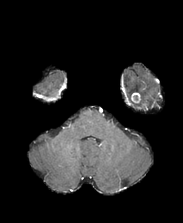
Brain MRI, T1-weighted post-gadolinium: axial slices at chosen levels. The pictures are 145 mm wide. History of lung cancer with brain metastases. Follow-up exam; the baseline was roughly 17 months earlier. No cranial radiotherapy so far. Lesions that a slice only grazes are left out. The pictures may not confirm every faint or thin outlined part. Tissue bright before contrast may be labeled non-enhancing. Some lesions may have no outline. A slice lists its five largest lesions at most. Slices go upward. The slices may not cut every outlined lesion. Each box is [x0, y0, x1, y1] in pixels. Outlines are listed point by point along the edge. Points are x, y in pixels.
Slice 1: Poorly enhancing lesion in the left cerebellar hemisphere, 2 mm, box [116, 170, 118, 172]; enhancing lesion in the left temporal lobe, 10 × 9 mm, outline 133,93 140,93 141,95 140,103 134,103 131,101 131,94.
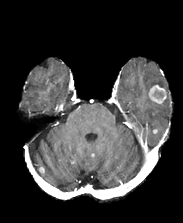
Slice 2: Faint lesion in the right temporal lobe, 3 mm, box [25, 101, 29, 105]; enhancing metastasis in the right cerebellar hemisphere, 7 × 5 mm, outline 42,165 46,175 37,172; metastasis in the cerebellum near the midline, 4 mm, box [91, 153, 95, 158]; metastasis in the left temporal lobe, 16 × 15 mm, outline 155,85 164,88 167,92 167,98 162,104 152,102 148,97 149,90; enhancing lesion in the left temporal lobe, 5 mm, box [153, 129, 158, 134] (eight outlined lesions in all).
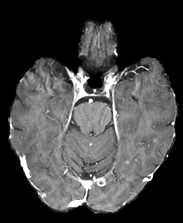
Slice 3: Enhancing nodule near the tentorium on the right, 5 × 4 mm, outline 43,192 47,194 47,197 46,198 42,197 42,193; enhancing lesion near the tentorium on the left, 9 × 8 mm, outline 98,178 105,178 107,185 104,187 99,187 96,184; enhancing lesion near the tentorium on the left, 3 mm, box [125, 161, 129, 163].
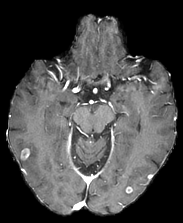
Slice 4: Enhancing metastasis in the right temporal lobe, 12 × 8 mm, outline 25,147 29,148 30,156 26,161 21,161 20,153; enhancing nodule near the tentorium on the left, 7 × 7 mm, outline 127,185 134,188 131,195 124,192.
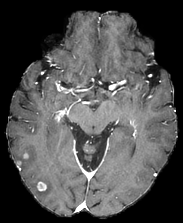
Slice 5: Enhancing lesion in the right temporal lobe, 4 mm, box [17, 161, 22, 165]; enhancing nodule in the right temporal lobe, 6 × 5 mm, outline 25,152 29,154 29,159 27,160 23,159 23,154; enhancing metastasis in the right occipital lobe, 10 × 8 mm, outline 39,181 43,181 47,185 47,190 45,192 39,192 38,191 36,186.
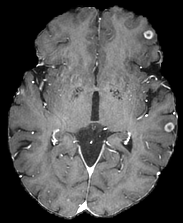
Slice 6: Enhancing metastasis in the right occipital lobe, 2 mm, box [67, 199, 69, 201]; poorly enhancing lesion in the paramedian occipital region, 2 mm, box [93, 202, 95, 204]; metastasis in the left frontal lobe, 8 × 8 mm, outline 147,30 151,30 154,33 154,36 151,40 148,40 144,37 144,32; enhancing metastasis in the left temporal lobe, 9 × 8 mm, outline 168,121 176,125 170,134 163,130.
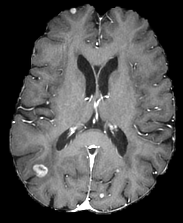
Slice 7: Enhancing metastasis in the right temporoparietal region, 13 × 12 mm, outline 36,163 39,164 42,163 48,168 49,171 45,177 39,178 35,175 33,166; faint lesion in the right occipital lobe, 2 mm, box [61, 206, 63, 208]; metastasis in the right frontal lobe, 6 × 5 mm, outline 71,8 76,8 75,14 70,13; enhancing metastasis in the left occipital lobe, 5 × 4 mm, outline 100,193 104,193 104,197 101,199 99,196; enhancing metastasis in the left parieto-occipital region, 3 mm, box [116, 169, 119, 172].
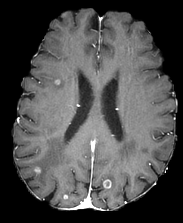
Slice 8: Metastatic lesion in the right temporoparietal region, 6 × 4 mm, outline 36,168 39,168 41,172 40,173 35,172 34,169; enhancing lesion in the right frontal lobe, 6 × 6 mm, outline 56,79 62,80 59,87 53,84; enhancing metastasis in the right parieto-occipital region, 5 × 5 mm, outline 64,194 67,194 69,196 69,199 68,200 64,200 63,199; enhancing lesion in the left parieto-occipital region, 10 × 8 mm, outline 108,178 112,182 112,187 109,190 104,189 102,186 102,182; faint lesion in the left frontal lobe, 3 mm, box [160, 58, 162, 62].
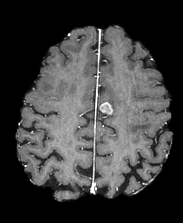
Slice 9: Enhancing metastasis in the left cerebral hemisphere, 12 × 10 mm, outline 104,102 108,102 111,104 111,106 113,108 113,113 111,115 104,114 100,111 100,105.
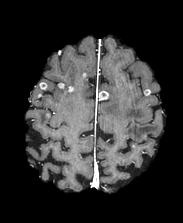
Slice 10: Metastasis in the right frontal lobe, 7 × 7 mm, outline 43,81 48,84 46,90 41,90 39,85; metastasis in the right frontal lobe, 6 × 5 mm, outline 60,82 65,85 64,89 58,88 58,84; enhancing lesion in the right frontal lobe, 6 × 5 mm, outline 69,86 73,86 74,87 74,90 72,93 69,93 68,92 68,89 69,88 68,88; enhancing lesion in the paramedian frontal region, 9 × 9 mm, outline 102,90 105,90 109,93 109,99 100,101 99,93; enhancing nodule in the left frontal lobe, 6 × 6 mm, outline 146,89 151,90 151,95 149,96 144,95 144,90 (eight outlined lesions in all).
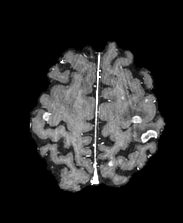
Slice 11: Enhancing nodule in the right frontoparietal region, 8 × 8 mm, outline 44,112 51,113 49,121 45,121 42,119 42,115; enhancing lesion in the left parietal lobe, 5 × 4 mm, outline 109,161 113,161 113,166 110,167 108,165; enhancing nodule in the left frontoparietal region, 8 × 7 mm, outline 134,116 141,117 142,122 140,124 134,124 132,122; enhancing lesion in the left frontoparietal region, 14 × 9 mm, outline 147,130 156,131 157,132 157,138 151,139 146,143 143,143 141,141 141,136; enhancing metastasis in the left frontal lobe, 3 mm, box [145, 99, 148, 102] (six outlined lesions in all).
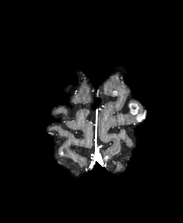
Slice 12: Enhancing lesion at the surface of the right parietal region, 4 mm, box [59, 151, 64, 156]; metastasis in the left parietal lobe, 5 mm, box [104, 155, 109, 161]; enhancing nodule in the left frontal lobe, 5 × 4 mm, outline 113,90 117,90 118,92 117,96 113,95; enhancing metastasis in the left frontal region, 18 × 9 mm, outline 133,102 138,103 138,105 140,106 140,110 138,113 144,115 144,119 141,122 138,122 136,120 137,116 136,115 132,115 130,112 129,103.
Findings: Outlined metastases on these slices: 48. The largest by volume, 16 × 15 mm, is in the left temporal lobe.
Impression: Multiple brain metastases.